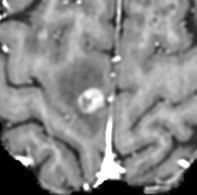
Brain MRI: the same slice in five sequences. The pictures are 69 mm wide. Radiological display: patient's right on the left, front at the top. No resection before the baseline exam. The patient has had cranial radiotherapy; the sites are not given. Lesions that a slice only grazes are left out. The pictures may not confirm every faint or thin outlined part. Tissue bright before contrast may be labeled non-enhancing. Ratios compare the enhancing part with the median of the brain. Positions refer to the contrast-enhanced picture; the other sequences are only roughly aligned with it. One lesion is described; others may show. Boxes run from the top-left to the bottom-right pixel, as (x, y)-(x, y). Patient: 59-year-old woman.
Contrast-enhanced T1-weighted image.
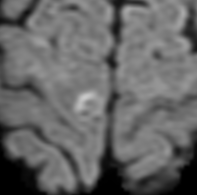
Diffusion-weighted image.
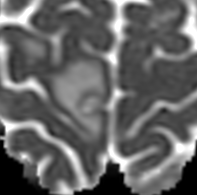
ADC map.
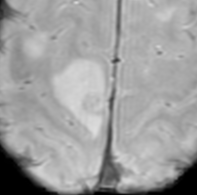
Susceptibility-weighted image.
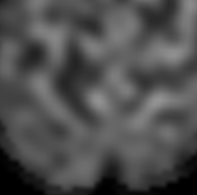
Arterial spin labeling perfusion image.
An enhancing lesion in the right frontoparietal region measures 11 × 9 mm. It is partly non-enhancing. Location in the picture: box (76, 87)-(106, 114). The ADC of the enhancing part is about 1.4 times that of brain. There is no marked susceptibility signal loss in it. The ASL signal of the enhancing part is about 1.2 times that of brain.